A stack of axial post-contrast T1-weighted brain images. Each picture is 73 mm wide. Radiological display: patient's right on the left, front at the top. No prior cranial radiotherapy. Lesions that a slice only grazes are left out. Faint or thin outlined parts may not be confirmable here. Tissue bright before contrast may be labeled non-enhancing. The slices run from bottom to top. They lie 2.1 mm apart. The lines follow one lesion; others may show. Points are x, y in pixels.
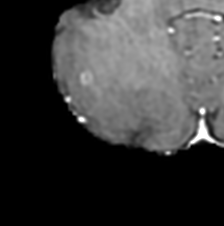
Slice 1: the lesion has no outline here.
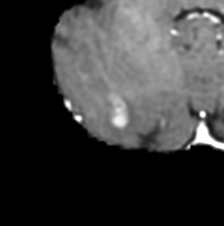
Slice 2: 12 × 8 mm, (119, 117).
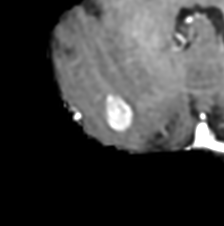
Slice 3: 14 × 11 mm, (118, 114).
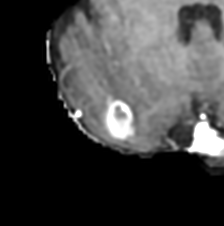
Slice 4: 16 × 12 mm, with a non-enhancing core, (120, 119).
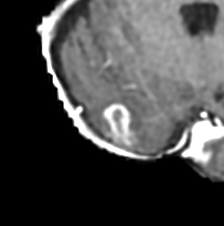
Slice 5: 15 × 10 mm, with a non-enhancing core, (118, 116).
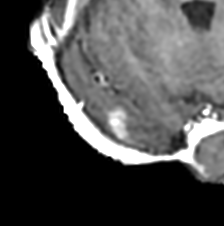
Slice 6: 12 × 8 mm, (117, 117).
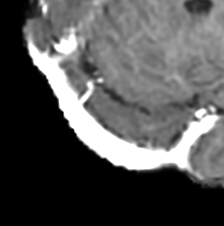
Slice 7: the lesion has no outline here.
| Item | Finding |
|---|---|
| Lesion | metastasis in the right cerebellar hemisphere |
| Size | 16 × 12 mm axial, 11 mm high, 0.87 mL |
| Non-enhancing core | 6% |